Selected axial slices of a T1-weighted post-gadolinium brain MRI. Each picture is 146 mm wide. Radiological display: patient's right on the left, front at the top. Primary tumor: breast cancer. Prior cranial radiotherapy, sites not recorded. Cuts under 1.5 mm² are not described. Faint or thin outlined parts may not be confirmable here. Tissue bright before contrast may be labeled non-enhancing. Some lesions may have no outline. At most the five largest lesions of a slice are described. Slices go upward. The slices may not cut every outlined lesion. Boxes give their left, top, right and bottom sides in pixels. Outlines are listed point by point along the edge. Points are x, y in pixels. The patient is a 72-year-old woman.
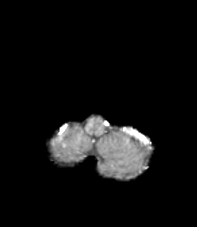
Slice 1: Enhancing nodule in the right cerebellar hemisphere, 4 mm, box left=62, top=144, right=66, bottom=148.
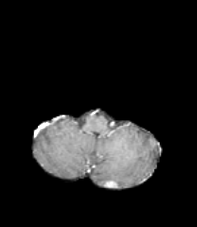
Slice 2: Enhancing metastasis in the left cerebellar hemisphere, 10 × 6 mm, outline (106, 182) (116, 182) (117, 188) (114, 189) (106, 188) (104, 186) (104, 183).
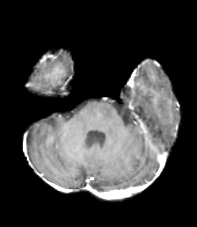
Slice 3: No lesion marked on this slice.
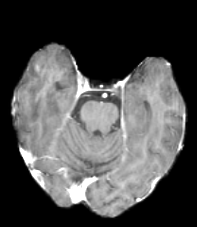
Slice 4: No metastasis recorded here.
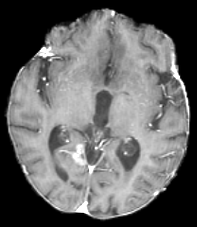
Slice 5: Metastatic lesion in the right parieto-occipital region, 17 × 11 mm, outline (77, 144) (84, 145) (84, 153) (81, 156) (84, 160) (87, 160) (87, 164) (84, 166) (78, 166) (75, 164) (75, 161) (72, 158) (73, 151) (76, 153) (77, 152) (76, 148).
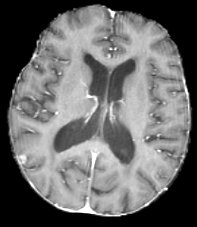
Slice 6: Enhancing metastasis in the right temporoparietal region, 9 × 8 mm, outline (22, 154) (25, 154) (28, 158) (25, 164) (22, 164) (22, 161) (20, 158) (19, 160) (16, 160) (16, 156) (21, 156).
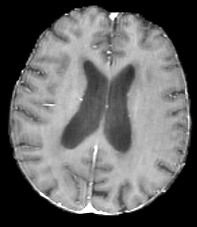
Slice 7: No metastasis is outlined at this level.
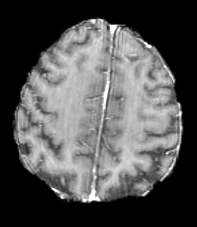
Slice 8: Poorly enhancing lesion in the left frontal lobe, 4 mm, box left=125, top=59, right=130, bottom=62; faint lesion in the left frontal lobe, 5 × 2 mm, outline (129, 54) (136, 54) (136, 56) (129, 56).
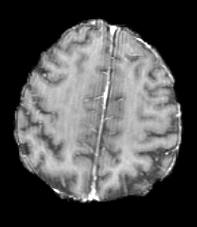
Slice 9: Faint lesion in the left frontal lobe, 9 × 6 mm, outline (130, 47) (132, 48) (132, 49) (133, 50) (134, 50) (134, 52) (136, 54) (139, 54) (139, 56) (130, 56) (130, 54) (133, 54) (134, 53) (133, 53) (131, 53) (131, 52) (129, 49) (130, 48).
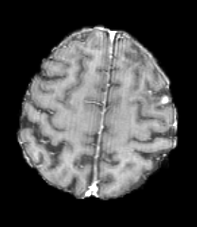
Slice 10: Lesion in the left frontal lobe, 3 mm, box left=122, top=57, right=125, bottom=61; metastasis in the left frontal lobe, 3 mm, box left=148, top=91, right=151, bottom=94; enhancing lesion in the left frontal lobe, 8 × 6 mm, outline (163, 96) (169, 97) (169, 101) (167, 104) (161, 104) (161, 98).
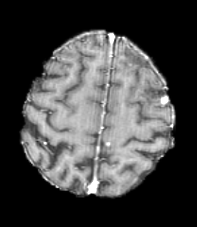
Slice 11: Enhancing metastasis near the midline, 4 mm, box left=106, top=142, right=110, bottom=146; enhancing nodule in the left frontal lobe, 4 mm, box left=120, top=56, right=125, bottom=59; lesion in the left frontal lobe, 3 mm, box left=129, top=63, right=132, bottom=66; metastasis in the left frontal lobe, 11 × 8 mm in two parts, parts at outline (156, 104) (158, 104) (158, 106) (156, 106) and outline (161, 96) (169, 97) (169, 101) (165, 106) (160, 103).
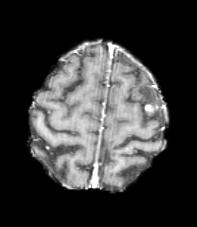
Slice 12: Enhancing nodule in the left frontal lobe, 8 × 7 mm, outline (146, 104) (151, 104) (154, 107) (153, 113) (148, 113) (145, 111) (145, 105); enhancing lesion in the left frontal lobe, 3 mm, box left=156, top=106, right=158, bottom=110.
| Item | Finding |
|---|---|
| Metastases | 12, total 1.7 mL |
| Largest by volume | 17 × 11 mm in the right parieto-occipital region |
| Compartments | 10 supratentorial, 2 infratentorial |